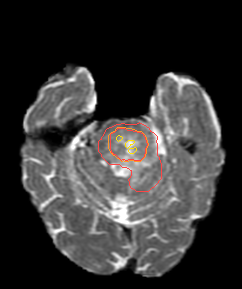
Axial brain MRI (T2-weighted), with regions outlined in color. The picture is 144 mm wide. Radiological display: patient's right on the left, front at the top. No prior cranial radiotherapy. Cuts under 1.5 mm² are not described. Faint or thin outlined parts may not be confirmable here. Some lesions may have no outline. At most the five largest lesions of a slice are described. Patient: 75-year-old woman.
Orange: tumor; yellow: non-enhancing core; red: T2-bright signal (edema).
In the brainstem there is a lesion, 25 × 21 mm. Bright T2/FLAIR signal (edema) of 44 × 34 mm surrounds it.